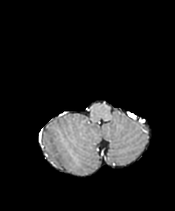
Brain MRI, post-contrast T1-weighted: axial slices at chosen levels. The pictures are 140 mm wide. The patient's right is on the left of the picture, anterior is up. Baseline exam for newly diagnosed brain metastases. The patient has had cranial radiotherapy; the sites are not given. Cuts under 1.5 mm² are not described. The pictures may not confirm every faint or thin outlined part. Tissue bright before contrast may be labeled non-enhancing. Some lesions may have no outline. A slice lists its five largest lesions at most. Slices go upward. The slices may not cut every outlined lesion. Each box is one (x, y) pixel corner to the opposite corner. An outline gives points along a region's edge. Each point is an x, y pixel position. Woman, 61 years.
Slice 1: No metastasis recorded here.
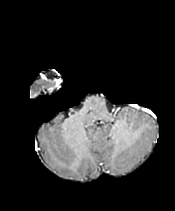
Slice 2: No metastasis recorded here.
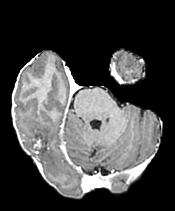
Slice 3: Enhancement along the surgical cavity in the right temporal lobe, 7 × 4 mm, box (37, 142) to (42, 150).
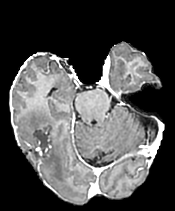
Slice 4: Enhancing tissue at the cavity margin in the right temporal lobe, 18 × 7 mm in four parts, largest parts at box (45, 147) to (48, 153) and box (48, 136) to (50, 142) and box (48, 144) to (53, 149); surgical cavity in the right temporal lobe, 20 × 12 mm; box (32, 130) to (50, 154).
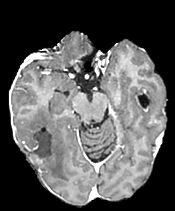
Slice 5: Enhancing tissue at the cavity margin in the right temporal lobe, 4 mm, box (35, 140) to (39, 143); surgical cavity in the right temporal lobe, 28 × 17 mm; box (32, 127) to (52, 162).
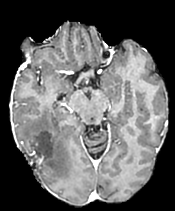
Slice 6: Surgical cavity in the right temporal lobe, 29 × 16 mm; box (32, 130) to (52, 166).
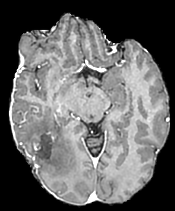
Slice 7: Enhancement along the surgical cavity in the right temporal lobe, 3 mm, box (47, 131) to (51, 134); enhancing tissue at the cavity margin in the right cerebral hemisphere, 5 × 2 mm, box (51, 136) to (54, 142); surgical cavity in the right temporal lobe, 22 × 16 mm; parts at box (34, 131) to (52, 158) and box (35, 158) to (43, 164).
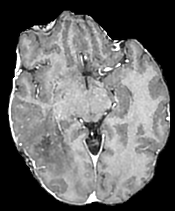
Slice 8: Enhancing tissue at the cavity margin in the right temporal lobe, 2 mm, box (39, 137) to (41, 139); enhancing tissue at the cavity margin in the right temporal lobe, 3 mm, box (47, 133) to (49, 136); enhancing tissue at the cavity margin in the right cerebral hemisphere, 3 mm, box (51, 142) to (54, 145); surgical cavity in the right temporal lobe, 22 × 10 mm; box (40, 133) to (52, 160).
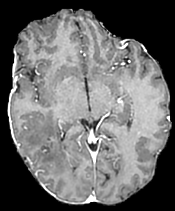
Slice 9: Enhancement along the surgical cavity in the right cerebral hemisphere, 8 × 5 mm, box (48, 136) to (54, 145); surgical cavity in the right temporal lobe, 11 × 7 mm; box (41, 138) to (50, 151).
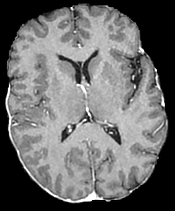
Slice 10: No metastasis is outlined at this level.
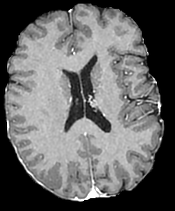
Slice 11: No metastasis is outlined at this level.
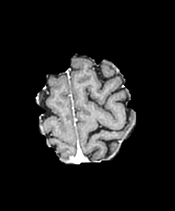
Slice 12: Lesion in the left frontoparietal region, 3 mm, box (112, 131) to (116, 133).
Findings: A single metastasis is outlined in the left frontoparietal region: 3 mm, 0.01 mL. Surgical cavity in the right temporal lobe, 30 × 16 mm, with 0.32 mL of enhancing tissue at its margin.